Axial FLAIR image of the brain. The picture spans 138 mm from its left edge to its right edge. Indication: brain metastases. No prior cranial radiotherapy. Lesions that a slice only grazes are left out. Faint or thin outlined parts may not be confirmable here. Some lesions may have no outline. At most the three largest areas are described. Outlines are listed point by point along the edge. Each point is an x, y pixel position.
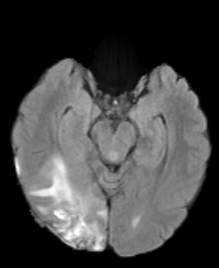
Bright signal of 66 × 33 mm borders the surgical cavity near the tentorium on the right. Extent of the bright signal: outline 53,156 64,160 71,184 93,200 85,218 95,234 95,224 100,228 103,248 93,249 95,236 88,242 84,237 66,240 63,222 72,219 70,205 61,201 48,215 38,211 38,205 50,207 52,201 30,191 52,184 49,172.